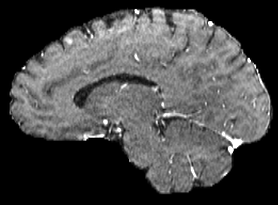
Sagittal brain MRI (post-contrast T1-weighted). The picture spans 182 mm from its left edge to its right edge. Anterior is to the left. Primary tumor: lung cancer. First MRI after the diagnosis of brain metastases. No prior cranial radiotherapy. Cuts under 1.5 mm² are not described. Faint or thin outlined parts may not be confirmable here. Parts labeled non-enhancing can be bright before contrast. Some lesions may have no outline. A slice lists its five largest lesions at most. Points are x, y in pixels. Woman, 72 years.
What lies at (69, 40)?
An enhancing lesion, 7 × 6 mm, lies in the left frontal lobe.
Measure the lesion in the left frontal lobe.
About 7 × 6 mm.